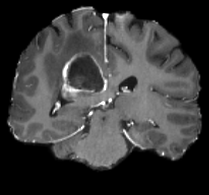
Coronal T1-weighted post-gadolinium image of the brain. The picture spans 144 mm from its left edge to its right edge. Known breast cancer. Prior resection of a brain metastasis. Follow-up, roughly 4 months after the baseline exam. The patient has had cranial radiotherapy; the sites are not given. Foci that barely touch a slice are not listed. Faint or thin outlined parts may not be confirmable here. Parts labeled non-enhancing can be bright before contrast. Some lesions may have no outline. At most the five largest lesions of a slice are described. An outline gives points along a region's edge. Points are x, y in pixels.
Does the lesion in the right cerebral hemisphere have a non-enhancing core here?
No non-enhancing core is outlined in it.
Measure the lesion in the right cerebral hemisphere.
About 35 × 34 mm.
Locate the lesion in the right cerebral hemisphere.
Outline 79,53 87,54 77,57 74,62 69,65 69,84 79,87 80,89 95,89 97,92 102,88 102,77 92,59 89,56 92,55 103,69 103,74 107,79 107,88 104,93 98,96 92,97 87,93 80,93 80,94 88,97 75,100 65,99 62,95 62,85 64,84 62,69 72,56.